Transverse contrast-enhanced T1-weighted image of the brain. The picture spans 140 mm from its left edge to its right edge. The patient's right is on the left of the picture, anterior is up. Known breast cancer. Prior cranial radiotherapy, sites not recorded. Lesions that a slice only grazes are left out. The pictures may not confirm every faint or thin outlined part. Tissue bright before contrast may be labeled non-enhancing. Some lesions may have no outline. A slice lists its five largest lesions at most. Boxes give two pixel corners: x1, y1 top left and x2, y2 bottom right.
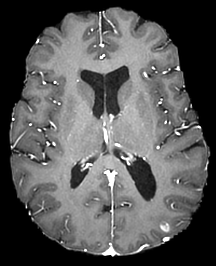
{"lesion 1": "enhancing lesion in the left parieto-occipital region, 8 × 7 mm; box x1=160 y1=221 x2=170 y2=233"}